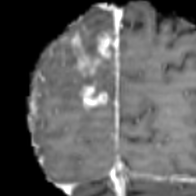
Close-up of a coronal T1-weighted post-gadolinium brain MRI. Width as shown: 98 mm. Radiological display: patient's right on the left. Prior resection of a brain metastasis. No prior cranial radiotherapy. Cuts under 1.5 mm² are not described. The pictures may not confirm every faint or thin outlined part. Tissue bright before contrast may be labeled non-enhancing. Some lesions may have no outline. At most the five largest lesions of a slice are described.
- There is enhancement along the surgical cavity in the right parieto-occipital region, measuring 38 × 28 mm in two parts.